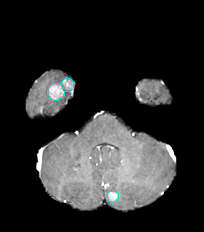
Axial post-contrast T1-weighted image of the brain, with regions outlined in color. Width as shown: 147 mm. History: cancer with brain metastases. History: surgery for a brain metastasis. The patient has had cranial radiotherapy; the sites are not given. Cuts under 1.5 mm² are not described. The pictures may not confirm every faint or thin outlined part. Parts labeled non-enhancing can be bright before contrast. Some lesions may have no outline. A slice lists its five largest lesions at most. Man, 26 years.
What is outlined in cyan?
A metastasis, 21 × 12 mm, lies in the right temporal lobe. A metastatic lesion in the left medial cerebellum measures 8 × 8 mm.